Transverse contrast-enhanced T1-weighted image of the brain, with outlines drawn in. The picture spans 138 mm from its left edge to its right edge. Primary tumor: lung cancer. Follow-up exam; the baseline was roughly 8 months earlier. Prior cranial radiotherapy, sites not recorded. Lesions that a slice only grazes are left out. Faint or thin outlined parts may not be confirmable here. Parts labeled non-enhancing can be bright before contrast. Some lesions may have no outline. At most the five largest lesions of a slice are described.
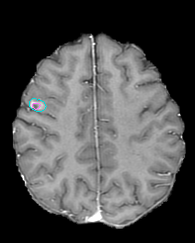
Cyan: tumor; magenta: non-enhancing core.
Findings: A metastasis, 12 × 8 mm, lies in the right frontal lobe. Its center does not enhance.